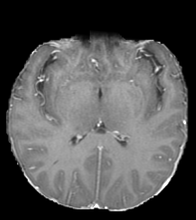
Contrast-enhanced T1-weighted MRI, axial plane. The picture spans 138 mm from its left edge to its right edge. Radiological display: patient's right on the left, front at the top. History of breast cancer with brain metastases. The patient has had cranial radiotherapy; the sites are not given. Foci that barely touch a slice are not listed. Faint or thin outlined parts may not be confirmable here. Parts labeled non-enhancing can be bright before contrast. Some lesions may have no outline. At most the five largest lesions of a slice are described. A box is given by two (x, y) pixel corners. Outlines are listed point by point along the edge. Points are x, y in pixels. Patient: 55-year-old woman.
- Two lesions are outlined on this slice.
- Over the right cerebral hemisphere there is a plaque-like enhancing deposit, 70 mm from end to end in four parts. Location in the picture: largest parts at outline (13, 144) (15, 146) (15, 151) (20, 158) (20, 160) (25, 168) (25, 172) (29, 178) (37, 187) (40, 188) (48, 196) (50, 196) (52, 198) (55, 199) (56, 202) (45, 198) (42, 195) (38, 193) (28, 182) (27, 179) (24, 176) (24, 174) (22, 172) (22, 169) (20, 166) (17, 164) (18, 162) (15, 160) (15, 157) (11, 151) (11, 145) and box (69, 206)-(74, 208) and box (75, 208)-(87, 209).
- Over the left cerebral hemisphere there is a sheet-like enhancing lesion, 103 mm from end to end in five parts. Location in the picture: largest parts at box (110, 208)-(128, 211) and (148, 198) and outline (186, 141) (185, 143) (185, 149) (183, 151) (183, 155) (179, 160) (174, 176) (172, 177) (171, 181) (163, 190) (158, 195) (154, 195) (166, 179) (171, 175) (171, 172) (173, 170) (173, 167) (174, 166) (174, 162) (176, 160) (176, 158) (178, 156) (180, 151) (180, 147) (183, 142).